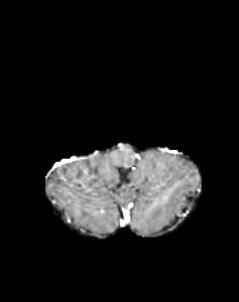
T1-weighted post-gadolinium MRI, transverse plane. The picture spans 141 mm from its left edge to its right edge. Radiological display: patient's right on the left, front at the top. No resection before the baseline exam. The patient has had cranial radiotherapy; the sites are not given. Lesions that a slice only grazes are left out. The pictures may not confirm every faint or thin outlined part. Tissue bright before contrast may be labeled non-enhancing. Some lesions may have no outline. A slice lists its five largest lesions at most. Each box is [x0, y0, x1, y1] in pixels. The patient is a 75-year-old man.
{"lesion 1": "enhancing metastasis in the right medial cerebellum, 2 mm; box [102, 210, 104, 213]"}